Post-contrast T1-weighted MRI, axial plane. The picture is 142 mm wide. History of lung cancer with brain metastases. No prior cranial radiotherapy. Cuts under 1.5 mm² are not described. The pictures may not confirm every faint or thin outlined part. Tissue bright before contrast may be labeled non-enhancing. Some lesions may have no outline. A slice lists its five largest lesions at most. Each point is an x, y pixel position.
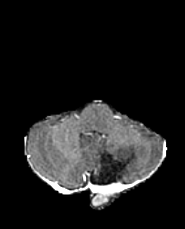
- A resection cavity of 36 × 25 mm lies in the left cerebellar hemisphere. Position: (111, 169).